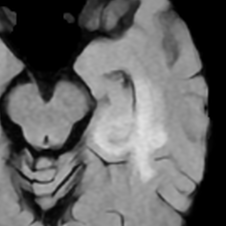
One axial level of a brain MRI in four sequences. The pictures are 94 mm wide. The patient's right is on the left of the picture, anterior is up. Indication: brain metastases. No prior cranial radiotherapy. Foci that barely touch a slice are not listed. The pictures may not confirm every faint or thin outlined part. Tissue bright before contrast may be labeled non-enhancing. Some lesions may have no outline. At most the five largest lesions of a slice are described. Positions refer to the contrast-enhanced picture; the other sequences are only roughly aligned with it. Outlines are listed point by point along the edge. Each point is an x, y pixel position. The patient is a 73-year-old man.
FLAIR image.
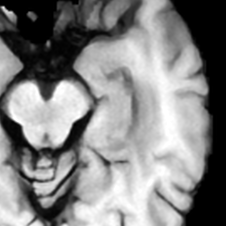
Pre-contrast T1-weighted image.
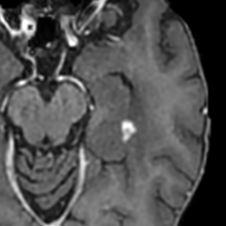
Contrast-enhanced T1-weighted image.
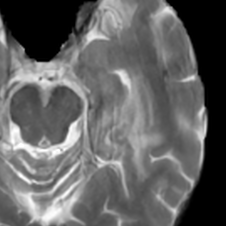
T2-weighted image.
Findings: There is a metastasis in the left temporal lobe, measuring 10 × 8 mm. T2/FLAIR-bright signal around it, in keeping with edema, spans 42 × 31 mm. Location in the picture: outline 124,119 131,119 136,123 137,128 135,135 127,143 122,142 122,132 120,129 120,124.
Impression: Enhancing nodule in the left temporal lobe.